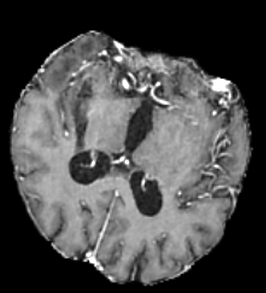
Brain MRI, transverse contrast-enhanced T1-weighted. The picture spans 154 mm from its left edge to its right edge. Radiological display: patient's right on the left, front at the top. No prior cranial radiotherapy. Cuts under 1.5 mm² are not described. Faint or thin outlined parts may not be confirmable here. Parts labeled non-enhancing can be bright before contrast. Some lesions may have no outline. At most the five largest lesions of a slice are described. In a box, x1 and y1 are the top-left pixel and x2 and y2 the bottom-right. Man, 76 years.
A resection cavity of 14 × 10 mm lies in the right cerebral hemisphere. Position: box x1=77 y1=78 x2=94 y2=100.